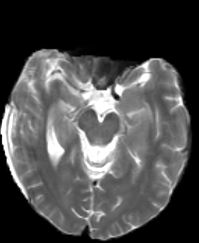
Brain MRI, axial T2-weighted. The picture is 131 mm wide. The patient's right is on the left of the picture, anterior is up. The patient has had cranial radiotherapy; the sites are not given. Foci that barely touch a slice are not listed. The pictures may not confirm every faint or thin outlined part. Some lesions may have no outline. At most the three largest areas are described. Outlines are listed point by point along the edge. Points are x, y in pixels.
Findings: The surgical cavity in the right temporoparietal region is bordered by 25 × 16 mm of bright signal, edema or treatment change. Extent of the bright signal: outline 28,113 31,113 35,117 37,116 41,120 41,129 34,132 34,137 25,136 22,133 20,133 14,138 13,141 10,141 9,137 20,127 21,130 24,128 26,124 24,123 20,125 20,120 22,119 22,116 25,116.
Impression: Perilesional edema.